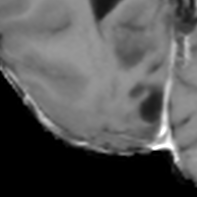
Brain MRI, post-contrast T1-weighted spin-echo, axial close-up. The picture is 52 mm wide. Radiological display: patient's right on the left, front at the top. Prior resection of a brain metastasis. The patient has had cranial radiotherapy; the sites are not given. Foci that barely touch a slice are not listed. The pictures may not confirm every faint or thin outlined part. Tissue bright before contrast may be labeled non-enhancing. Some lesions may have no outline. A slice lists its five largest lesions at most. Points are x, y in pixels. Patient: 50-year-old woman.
- A resection cavity of 16 × 8 mm lies near the tentorium on the right. Position: (145, 116).